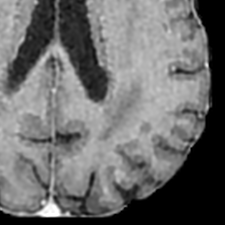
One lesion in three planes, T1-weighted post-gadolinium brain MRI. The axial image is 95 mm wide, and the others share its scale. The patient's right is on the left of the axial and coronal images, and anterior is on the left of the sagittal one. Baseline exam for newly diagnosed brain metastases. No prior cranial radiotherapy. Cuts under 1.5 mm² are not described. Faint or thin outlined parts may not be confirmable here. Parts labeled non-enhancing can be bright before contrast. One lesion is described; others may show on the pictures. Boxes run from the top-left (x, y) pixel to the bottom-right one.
Axial: 7 × 5 mm, box (114, 167) to (126, 183).
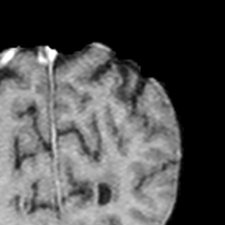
Coronal: 5 mm, box (114, 116) to (124, 124).
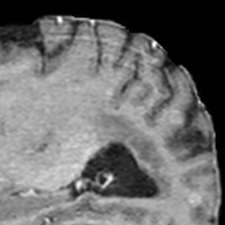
Sagittal: 6 × 5 mm, box (168, 116) to (183, 124).
Findings: There is an enhancing lesion in the left parieto-occipital region. It measures 7 × 5 mm in the axial plane and 4 mm in total height, with a volume of 0.06 mL.